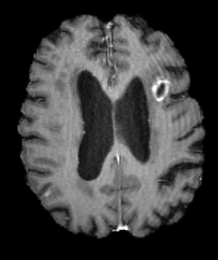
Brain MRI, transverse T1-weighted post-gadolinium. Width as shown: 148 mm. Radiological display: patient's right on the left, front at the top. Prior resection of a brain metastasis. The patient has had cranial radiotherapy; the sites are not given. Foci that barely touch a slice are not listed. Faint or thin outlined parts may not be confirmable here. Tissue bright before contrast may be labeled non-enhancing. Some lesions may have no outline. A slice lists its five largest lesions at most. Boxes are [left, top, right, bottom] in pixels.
Findings: There is a surgical cavity in the right parietal lobe, 7 × 4 mm on this slice. Position: box [42, 194, 52, 200]. Enhancement along the surgical cavity in the right parietal lobe measures 5 mm. Location in the picture: box [44, 191, 50, 197]. An enhancing lesion, 17 × 14 mm, lies in the left frontal lobe. A rim of enhancement surrounds a non-enhancing core. Position: box [152, 77, 171, 101].
Impression: Enhancing metastasis in the left frontal lobe.